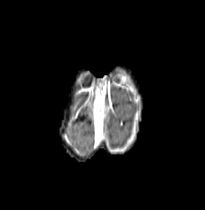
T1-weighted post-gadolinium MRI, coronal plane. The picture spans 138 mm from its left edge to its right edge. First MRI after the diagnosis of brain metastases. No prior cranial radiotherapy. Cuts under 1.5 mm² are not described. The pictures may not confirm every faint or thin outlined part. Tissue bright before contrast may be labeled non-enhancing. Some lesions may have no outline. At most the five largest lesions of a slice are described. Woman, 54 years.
- Two lesions are outlined on this slice.
- There is a plaque-like enhancing deposit over the right parieto-occipital region, measuring 16 mm long and up to 4 mm thick.
- Over the left cerebral hemisphere there is a plaque-like enhancing deposit, 58 × 23 mm.